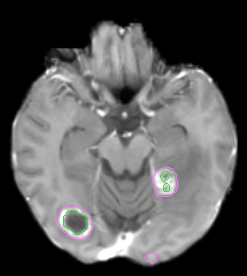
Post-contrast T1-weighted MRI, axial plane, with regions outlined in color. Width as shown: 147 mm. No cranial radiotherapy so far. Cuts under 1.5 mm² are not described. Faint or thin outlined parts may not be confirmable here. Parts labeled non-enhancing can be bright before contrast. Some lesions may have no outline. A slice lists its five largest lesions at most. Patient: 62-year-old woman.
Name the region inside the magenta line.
There is a centrally non-enhancing metastasis in the right temporo-occipital region, measuring 23 × 18 mm. It is ring-enhancing. A faint lesion near the tentorium on the left measures 7 × 6 mm. A metastasis near the tentorium on the left measures 18 × 16 mm. It is partly non-enhancing.
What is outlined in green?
The non-enhancing core, 15 × 13 mm.